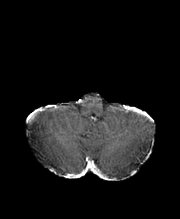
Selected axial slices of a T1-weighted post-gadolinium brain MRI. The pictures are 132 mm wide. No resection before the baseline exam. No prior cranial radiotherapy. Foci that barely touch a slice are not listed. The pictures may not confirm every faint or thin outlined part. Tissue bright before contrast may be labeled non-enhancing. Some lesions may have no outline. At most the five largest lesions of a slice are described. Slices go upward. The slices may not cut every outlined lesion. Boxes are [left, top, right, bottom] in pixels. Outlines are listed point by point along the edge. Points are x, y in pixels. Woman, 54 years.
Slice 1: No lesion marked on this slice.
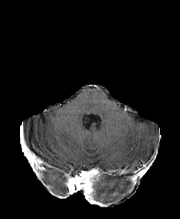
Slice 2: No lesion marked on this slice.
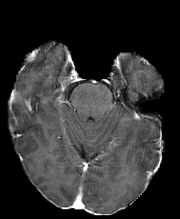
Slice 3: No metastasis recorded here.
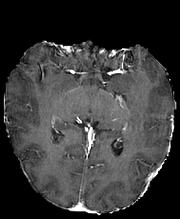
Slice 4: Sheet-like enhancing lesion over the right cerebral hemisphere, 9 × 2 mm; sheet-like enhancing lesion over the left cerebral hemisphere, 82 mm from end to end in four parts.
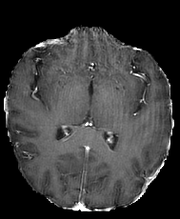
Slice 5: Thin, surface-based enhancing metastasis over the right cerebral hemisphere, 33 mm from end to end in two parts; thin, surface-based enhancing metastasis over the left cerebral hemisphere, 96 mm from end to end in six parts.
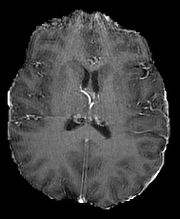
Slice 6: Thin, surface-based enhancing metastasis over the right cerebral hemisphere, 46 mm from end to end in three parts; thin, surface-based enhancing metastasis over the left cerebral hemisphere, 98 mm from end to end in six parts; sheet-like enhancing lesion over the left frontal region, 6 × 4 mm.
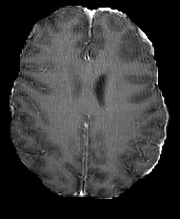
Slice 7: Sheet-like enhancing lesion over the right cerebral hemisphere, 16 mm from end to end in two parts; thin, surface-based enhancing metastasis over the left frontal region, 53 mm from end to end in two parts; sheet-like enhancing lesion over the left cerebral hemisphere, 86 mm from end to end in three parts; plaque-like enhancing deposit over the left frontal region, 10 × 2 mm.
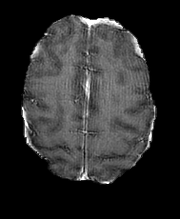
Slice 8: Sheet-like enhancing lesion over the right cerebral hemisphere, 37 mm long and up to 4 mm thick; sheet-like enhancing lesion over the right frontal region, 13 mm long and up to 4 mm thick; sheet-like enhancing lesion over the left frontal region, 44 mm from end to end in two parts; sheet-like enhancing lesion over the left cerebral hemisphere, 31 mm from end to end in two parts.
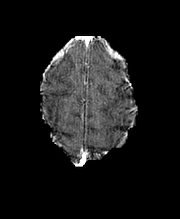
Slice 9: Sheet-like enhancing lesion over the right frontal region, 46 mm from end to end in two parts; plaque-like enhancing deposit over the left frontal region, 20 mm long and up to 6 mm thick; plaque-like enhancing deposit over the left cerebral hemisphere, 21 mm from end to end in two parts.
- Number of metastases: six; total tumor volume 17 mL.
- The largest by volume lies over the left cerebral hemisphere and measures 82 × 14 mm.